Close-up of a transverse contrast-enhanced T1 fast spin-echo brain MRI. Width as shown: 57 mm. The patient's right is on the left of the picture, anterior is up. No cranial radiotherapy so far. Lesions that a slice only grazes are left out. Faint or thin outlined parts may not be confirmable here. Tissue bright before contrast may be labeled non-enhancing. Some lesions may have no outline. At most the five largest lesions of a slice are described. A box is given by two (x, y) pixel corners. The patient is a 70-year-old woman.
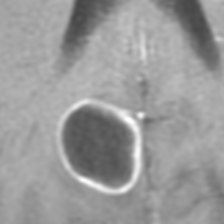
In the right parietal lobe there is a ring-enhancing lesion, 27 × 22 mm. It enhances as a rim around a non-enhancing center. In the picture: box (54, 98)-(146, 196).